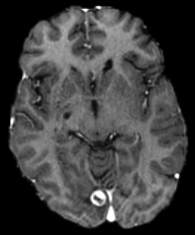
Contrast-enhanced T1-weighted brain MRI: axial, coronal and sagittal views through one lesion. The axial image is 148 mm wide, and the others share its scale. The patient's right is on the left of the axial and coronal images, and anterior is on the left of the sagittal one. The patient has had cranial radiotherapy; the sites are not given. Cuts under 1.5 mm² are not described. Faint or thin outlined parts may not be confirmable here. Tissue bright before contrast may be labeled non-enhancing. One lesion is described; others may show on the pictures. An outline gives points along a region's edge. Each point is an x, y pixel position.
Axial: 14 × 13 mm, outline 97,190 101,190 106,194 106,203 103,206 95,206 90,201 90,194.
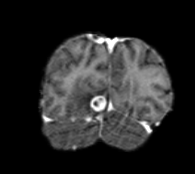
Coronal: 14 × 13 mm, outline 96,95 104,95 105,96 106,98 105,110 96,112 90,107 90,101.
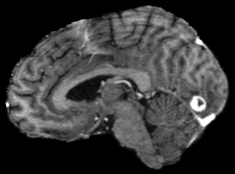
Sagittal: 14 × 12 mm, outline 193,95 201,95 206,100 205,110 197,112 191,108 189,103.
- There is an enhancing metastasis near the tentorium on the right.
- Overall size: 14 × 13 mm axially, 13 mm craniocaudally; volume 1.0 mL.
- The non-enhancing core makes up 14% of its volume.